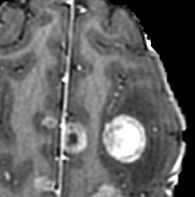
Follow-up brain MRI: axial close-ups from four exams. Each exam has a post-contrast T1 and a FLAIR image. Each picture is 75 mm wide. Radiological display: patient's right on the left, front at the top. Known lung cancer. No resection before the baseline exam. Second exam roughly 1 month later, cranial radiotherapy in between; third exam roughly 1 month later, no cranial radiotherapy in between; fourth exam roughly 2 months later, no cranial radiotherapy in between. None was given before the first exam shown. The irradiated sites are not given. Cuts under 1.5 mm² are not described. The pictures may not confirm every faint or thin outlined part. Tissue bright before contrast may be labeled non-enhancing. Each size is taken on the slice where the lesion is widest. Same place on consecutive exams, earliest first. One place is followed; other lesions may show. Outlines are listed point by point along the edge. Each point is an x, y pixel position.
First exam: 20 × 17 mm, 3.6 mL, outline 120,113 138,119 148,135 143,154 132,165 111,158 100,140 107,122.
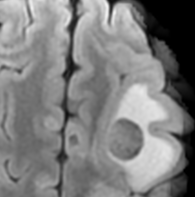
First exam, FLAIR: edema 41 × 38 mm at this level.
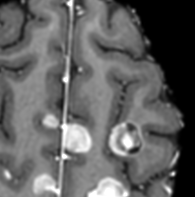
Second exam: 15 × 14 mm, 1.8 mL, outline 121,122 140,125 145,146 138,157 110,154 109,132.
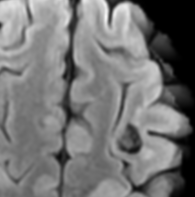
Second exam, FLAIR: edema 8 × 2 mm at this level, 0.35 mL in all.
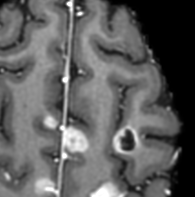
Third exam: 12 × 11 mm, 1.1 mL, outline 124,125 136,127 140,135 142,145 134,154 118,154 114,150 114,135.
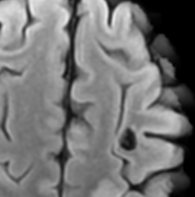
Third exam, FLAIR image.
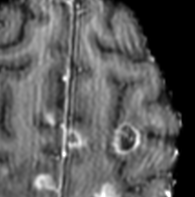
Fourth exam: 14 × 12 mm, 1.3 mL, outline 123,121 138,129 142,144 132,154 118,156 111,147 112,134.
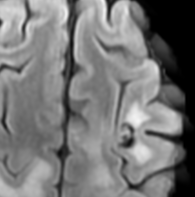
Fourth exam, FLAIR: edema 10 × 9 mm at this level, 3.5 mL in all.
- The images follow a metastasis in the left frontal lobe.
- On the second exam, it has shrunk from 20 to 15 mm (volume 3.6 to 1.8 mL).
- On the third exam, it measures 12 mm against 15 mm before (volume 1.8 to 1.1 mL).
- On the fourth exam, it measures 14 mm against 12 mm before (volume 1.1 to 1.3 mL).